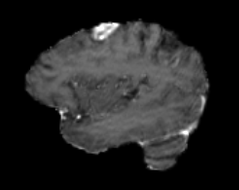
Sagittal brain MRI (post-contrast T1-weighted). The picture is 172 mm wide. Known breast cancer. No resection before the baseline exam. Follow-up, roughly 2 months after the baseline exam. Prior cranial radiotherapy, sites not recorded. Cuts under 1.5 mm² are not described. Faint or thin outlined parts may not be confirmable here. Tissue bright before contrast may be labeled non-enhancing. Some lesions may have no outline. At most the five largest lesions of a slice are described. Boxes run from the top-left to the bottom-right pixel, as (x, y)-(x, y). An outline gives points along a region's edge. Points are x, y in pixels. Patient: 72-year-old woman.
Two lesions are outlined on this slice. In the left frontal lobe there is an enhancing mass, 22 × 13 mm. In the picture: outline (102, 22) (111, 22) (112, 24) (112, 22) (117, 22) (120, 27) (116, 29) (110, 37) (106, 38) (105, 40) (94, 40) (94, 38) (92, 37) (92, 30). There is a lesion in the left parietal lobe, measuring 2 mm. It barely stands out from the surrounding brain here. Location in the picture: box (176, 59)-(179, 61).